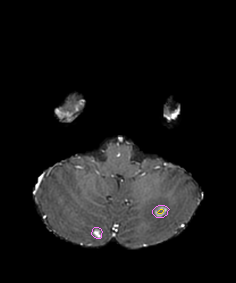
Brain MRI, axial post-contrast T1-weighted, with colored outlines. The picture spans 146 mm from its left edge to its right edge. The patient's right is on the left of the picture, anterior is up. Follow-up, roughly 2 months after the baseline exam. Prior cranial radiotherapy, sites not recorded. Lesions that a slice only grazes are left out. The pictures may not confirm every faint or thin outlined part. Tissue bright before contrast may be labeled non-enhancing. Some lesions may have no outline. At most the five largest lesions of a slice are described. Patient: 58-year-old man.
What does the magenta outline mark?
An enhancing lesion in the right cerebellar hemisphere measures 7 × 6 mm. In the left cerebellar hemisphere there is a metastatic lesion, 10 × 7 mm. It is partly non-enhancing.
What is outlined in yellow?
The non-enhancing core, 3 mm.